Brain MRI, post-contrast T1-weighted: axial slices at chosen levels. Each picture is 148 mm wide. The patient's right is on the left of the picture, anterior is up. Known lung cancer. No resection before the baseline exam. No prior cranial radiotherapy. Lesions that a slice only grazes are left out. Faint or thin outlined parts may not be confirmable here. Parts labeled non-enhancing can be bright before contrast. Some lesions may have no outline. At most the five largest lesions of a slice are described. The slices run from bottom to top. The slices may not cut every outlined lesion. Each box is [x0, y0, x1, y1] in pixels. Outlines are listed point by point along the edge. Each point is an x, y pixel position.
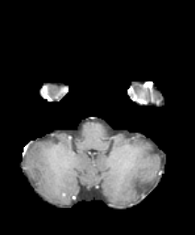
Slice 1: Enhancing metastasis in the right cerebellar hemisphere, 5 mm.
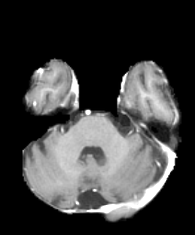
Slice 2: No metastasis is outlined at this level.
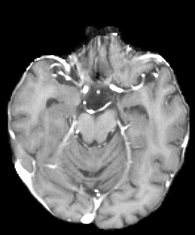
Slice 3: No metastasis is outlined at this level.
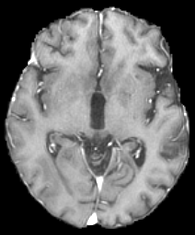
Slice 4: No metastasis recorded here.
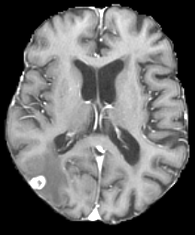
Slice 5: Metastasis in the right parieto-occipital region, 14 × 11 mm.
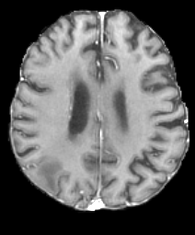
Slice 6: Enhancing metastasis in the right parieto-occipital region, 5 mm.
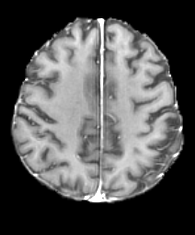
Slice 7: Lesion in the right parieto-occipital region, 2 mm, box [85, 183, 87, 186].
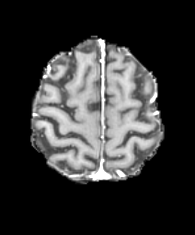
Slice 8: No lesion marked on this slice.
Four metastases are outlined on this exam, with a total volume of 1.1 mL. The largest by volume, 14 × 11 mm, is in the right parieto-occipital region. Three lie above the tentorium and one below it.